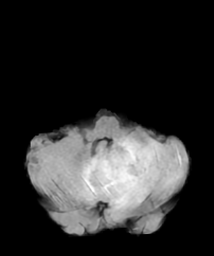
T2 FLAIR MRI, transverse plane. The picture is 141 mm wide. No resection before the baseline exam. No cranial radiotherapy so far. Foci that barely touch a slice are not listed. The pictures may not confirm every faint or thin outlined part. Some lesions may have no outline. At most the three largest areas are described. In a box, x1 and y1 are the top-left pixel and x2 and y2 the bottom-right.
Bright signal of 68 × 47 mm, in keeping with edema, lies around a 14 × 11 mm lesion in the left posterior fossa. Extent of the bright signal: box x1=81 y1=137 x2=182 y2=209.